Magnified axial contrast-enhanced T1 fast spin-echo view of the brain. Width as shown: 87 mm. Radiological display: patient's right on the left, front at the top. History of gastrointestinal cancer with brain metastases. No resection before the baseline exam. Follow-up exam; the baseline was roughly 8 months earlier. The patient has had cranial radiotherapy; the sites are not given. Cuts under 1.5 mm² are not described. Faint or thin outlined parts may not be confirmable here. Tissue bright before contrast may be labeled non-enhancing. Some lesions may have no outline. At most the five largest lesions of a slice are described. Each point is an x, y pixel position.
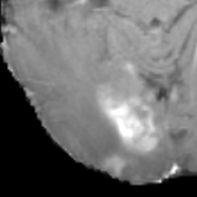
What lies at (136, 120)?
An enhancing lesion, 38 × 28 mm in two parts, lies in the right parieto-occipital region. It has a part labeled non-enhancing.